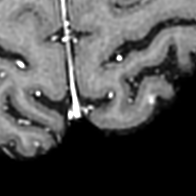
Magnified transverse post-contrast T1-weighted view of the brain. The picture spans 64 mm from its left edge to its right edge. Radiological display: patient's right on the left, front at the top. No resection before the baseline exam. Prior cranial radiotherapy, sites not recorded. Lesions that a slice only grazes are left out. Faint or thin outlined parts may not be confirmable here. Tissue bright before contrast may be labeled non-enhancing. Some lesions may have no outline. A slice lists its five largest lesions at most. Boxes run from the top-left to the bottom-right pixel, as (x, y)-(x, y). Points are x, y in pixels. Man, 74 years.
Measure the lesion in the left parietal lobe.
About 4 mm.
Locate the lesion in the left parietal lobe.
Box (148, 94)-(154, 105).
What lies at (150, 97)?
There is a metastasis in the left parietal lobe, measuring 4 mm.